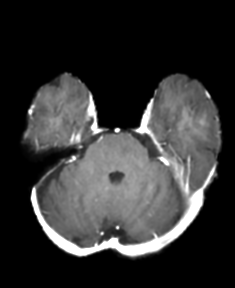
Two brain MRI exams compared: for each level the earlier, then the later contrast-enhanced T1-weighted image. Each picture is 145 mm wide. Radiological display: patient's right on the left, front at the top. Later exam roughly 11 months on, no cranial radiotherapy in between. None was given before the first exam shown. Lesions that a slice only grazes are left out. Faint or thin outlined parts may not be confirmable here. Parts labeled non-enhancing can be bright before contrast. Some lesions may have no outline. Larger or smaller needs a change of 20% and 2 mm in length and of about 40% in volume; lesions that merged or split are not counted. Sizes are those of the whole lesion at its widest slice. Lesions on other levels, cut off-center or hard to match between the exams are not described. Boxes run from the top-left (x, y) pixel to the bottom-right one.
Level 1, earlier: no lesion outlined.
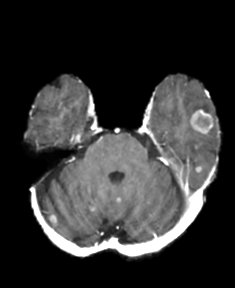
Level 1, later: the lesion in the right cerebellar hemisphere is new, measuring 8 mm, box (49, 214) to (58, 224); the lesion in the right temporal lobe was not there before and measures 6 mm, box (32, 130) to (37, 136); the lesion in the left temporal lobe was not there before and measures 5 mm, box (196, 166) to (203, 173); the lesion in the cerebellum near the midline is new, measuring 4 mm, box (117, 197) to (122, 204); the lesion in the right cerebellar hemisphere has newly appeared (5 mm), box (91, 207) to (95, 212).
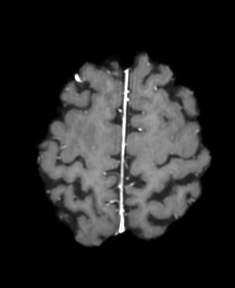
Level 2, earlier: no lesion outlined.
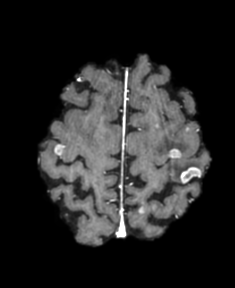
Level 2, later: the lesion in the left frontoparietal region is visible now (14 mm) and was not on the earlier exam, box (181, 166) to (202, 184); the lesion in the left frontoparietal region is new, measuring 11 mm, box (169, 148) to (182, 159); the lesion in the right frontoparietal region was not there before and measures 8 mm, box (54, 144) to (66, 155); the lesion in the left parietal lobe is visible now (6 mm) and was not on the earlier exam, box (138, 206) to (145, 214); the lesion in the left frontal lobe is visible now (4 mm) and was not on the earlier exam, box (186, 127) to (190, 131).
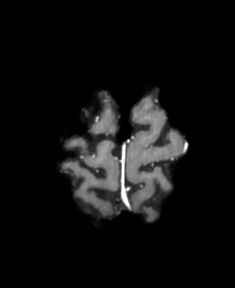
Level 3, earlier: no lesion outlined.
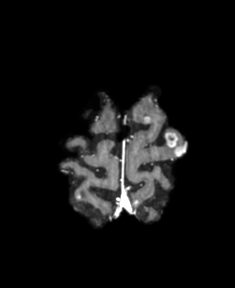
Level 3, later: the lesion in the left frontal region is visible now (17 mm) and was not on the earlier exam, box (165, 131) to (185, 156); the lesion in the left parietal lobe was not there before and measures 4 mm, box (134, 199) to (139, 206).
Findings: Among the lesions described: eight new and four newly visible.
Impression: New and newly visible lesions.